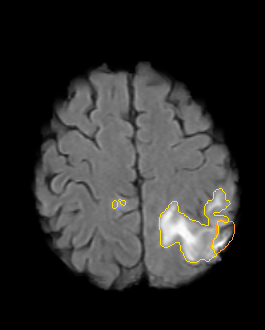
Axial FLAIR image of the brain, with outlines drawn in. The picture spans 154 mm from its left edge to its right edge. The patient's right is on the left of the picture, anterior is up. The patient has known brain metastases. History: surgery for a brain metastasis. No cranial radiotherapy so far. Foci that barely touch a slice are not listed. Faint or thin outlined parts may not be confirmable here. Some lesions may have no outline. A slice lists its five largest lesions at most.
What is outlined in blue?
A lesion in the right parietal lobe measures 6 × 4 mm.
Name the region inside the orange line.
Postoperative cavity in the left parietal lobe, 21 × 13 mm.
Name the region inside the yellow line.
FLAIR-bright signal (edema or treatment change), covering 8.7 cm² of this slice.